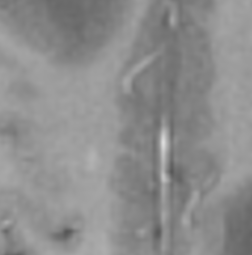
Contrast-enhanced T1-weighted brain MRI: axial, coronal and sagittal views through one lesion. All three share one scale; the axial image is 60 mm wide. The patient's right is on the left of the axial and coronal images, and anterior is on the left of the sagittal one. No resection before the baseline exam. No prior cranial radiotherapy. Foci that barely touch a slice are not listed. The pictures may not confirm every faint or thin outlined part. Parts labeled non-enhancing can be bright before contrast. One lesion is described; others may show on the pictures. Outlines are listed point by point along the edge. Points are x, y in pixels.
Axial: 7 × 5 mm, faint, outline 89,143 104,158 93,175 85,170 83,164.
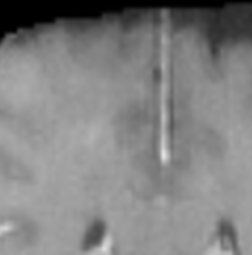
Coronal: 6 × 4 mm, faint, outline 89,123 101,123 104,132 95,141 83,141.
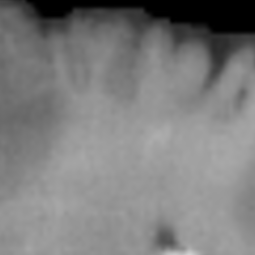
Sagittal: 9 × 6 mm, faint, outline 163,123 172,123 174,126 170,140 159,144 154,150 144,149 141,143 144,130 158,129.
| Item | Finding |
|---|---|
| Lesion | enhancing metastasis in the right frontoparietal region |
| Size | 7 × 5 mm axial, 6 mm high, 0.08 mL |